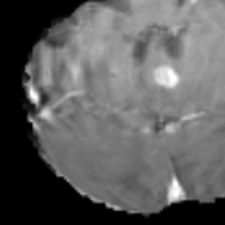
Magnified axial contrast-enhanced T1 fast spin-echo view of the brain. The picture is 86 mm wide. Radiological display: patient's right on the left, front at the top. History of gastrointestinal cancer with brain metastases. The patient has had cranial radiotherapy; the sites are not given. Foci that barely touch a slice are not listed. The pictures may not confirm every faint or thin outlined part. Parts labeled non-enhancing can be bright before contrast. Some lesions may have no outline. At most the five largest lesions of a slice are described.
- In the cerebellum near the midline there is a ring-enhancing metastasis, 12 × 10 mm. It is partly non-enhancing.